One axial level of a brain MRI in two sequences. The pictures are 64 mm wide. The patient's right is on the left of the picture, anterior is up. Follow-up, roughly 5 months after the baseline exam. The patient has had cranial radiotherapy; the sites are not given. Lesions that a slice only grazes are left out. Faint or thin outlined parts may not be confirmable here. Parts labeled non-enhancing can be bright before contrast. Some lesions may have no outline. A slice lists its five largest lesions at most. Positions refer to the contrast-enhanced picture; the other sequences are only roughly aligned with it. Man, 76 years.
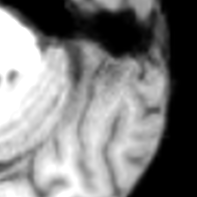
Unenhanced T1-weighted image.
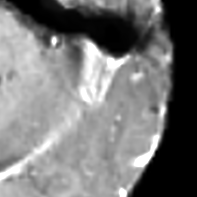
Post-contrast T1-weighted image.
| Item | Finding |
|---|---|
| Lesion 1 | enhancing metastasis in the left temporal lobe, 6 × 4 mm |